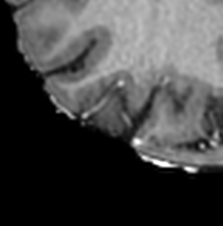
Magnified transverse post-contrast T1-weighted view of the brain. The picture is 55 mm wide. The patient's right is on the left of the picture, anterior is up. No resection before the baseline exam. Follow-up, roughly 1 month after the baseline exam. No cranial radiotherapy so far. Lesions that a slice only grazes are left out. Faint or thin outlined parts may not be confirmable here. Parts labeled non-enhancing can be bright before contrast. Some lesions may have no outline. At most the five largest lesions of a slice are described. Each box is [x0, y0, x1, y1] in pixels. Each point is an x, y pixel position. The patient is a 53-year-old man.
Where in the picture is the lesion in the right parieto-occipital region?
Box [133, 139, 144, 147].
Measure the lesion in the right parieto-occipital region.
About 3 mm.
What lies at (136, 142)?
There is an enhancing metastasis in the right parieto-occipital region, measuring 3 mm.